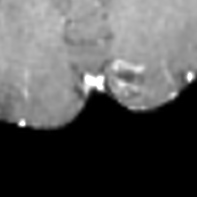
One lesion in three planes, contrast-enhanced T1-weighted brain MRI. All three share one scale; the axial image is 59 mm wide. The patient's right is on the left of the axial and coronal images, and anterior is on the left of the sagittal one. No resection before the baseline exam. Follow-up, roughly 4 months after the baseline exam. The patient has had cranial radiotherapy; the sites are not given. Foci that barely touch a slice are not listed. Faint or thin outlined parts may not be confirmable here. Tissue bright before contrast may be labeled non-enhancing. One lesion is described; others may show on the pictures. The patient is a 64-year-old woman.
Axial: 12 × 11 mm.
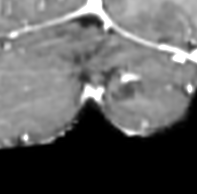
Coronal: 12 × 11 mm.
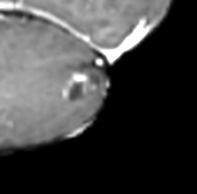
Sagittal: 11 × 9 mm.
- The images show a metastasis in the left cerebellar hemisphere.
- It measures 12 × 11 mm in the axial plane and 9 mm in total height, with a volume of 0.48 mL.
- The non-enhancing core makes up 25% of its volume.